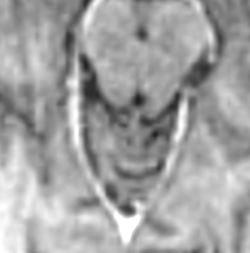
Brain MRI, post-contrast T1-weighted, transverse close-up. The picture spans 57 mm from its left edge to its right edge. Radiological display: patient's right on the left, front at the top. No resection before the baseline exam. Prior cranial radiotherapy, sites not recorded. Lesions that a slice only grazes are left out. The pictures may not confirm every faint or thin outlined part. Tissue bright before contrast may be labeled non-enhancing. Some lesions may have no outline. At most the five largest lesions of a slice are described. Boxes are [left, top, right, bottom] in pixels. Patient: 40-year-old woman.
- An enhancing nodule, 3 mm, lies in the cerebellum near the midline. Location in the picture: box [105, 136, 115, 148].